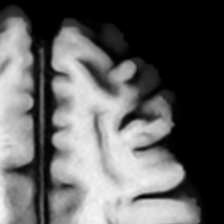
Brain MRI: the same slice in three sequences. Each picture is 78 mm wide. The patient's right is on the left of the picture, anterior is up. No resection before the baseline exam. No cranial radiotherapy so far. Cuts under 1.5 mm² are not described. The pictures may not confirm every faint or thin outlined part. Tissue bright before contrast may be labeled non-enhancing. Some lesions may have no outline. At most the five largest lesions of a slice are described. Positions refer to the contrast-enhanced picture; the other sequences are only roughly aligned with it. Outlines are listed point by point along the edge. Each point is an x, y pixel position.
Pre-contrast T1-weighted image.
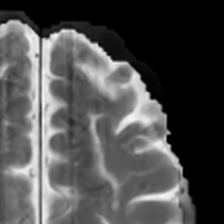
T2-weighted image.
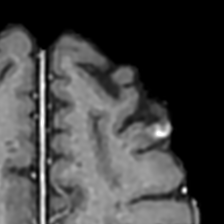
T1-weighted post-gadolinium image.
An enhancing metastasis in the left frontal lobe measures 8 × 6 mm. T2/FLAIR-bright signal of 7 × 4 mm, in keeping with edema, is outlined beside it. In the picture: outline 166,122 171,123 170,135 165,139 154,139 152,135 155,126 163,126.